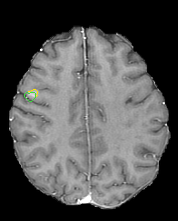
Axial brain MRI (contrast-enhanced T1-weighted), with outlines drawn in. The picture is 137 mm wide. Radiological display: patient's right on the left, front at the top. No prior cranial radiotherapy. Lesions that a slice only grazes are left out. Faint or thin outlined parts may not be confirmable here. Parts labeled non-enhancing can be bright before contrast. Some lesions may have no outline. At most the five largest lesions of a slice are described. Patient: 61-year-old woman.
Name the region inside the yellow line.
A lesion in the right frontal lobe measures 10 × 7 mm. It has a part labeled non-enhancing.
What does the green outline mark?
The part labeled non-enhancing, 8 × 7 mm.